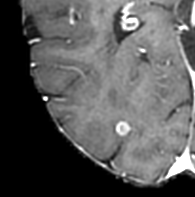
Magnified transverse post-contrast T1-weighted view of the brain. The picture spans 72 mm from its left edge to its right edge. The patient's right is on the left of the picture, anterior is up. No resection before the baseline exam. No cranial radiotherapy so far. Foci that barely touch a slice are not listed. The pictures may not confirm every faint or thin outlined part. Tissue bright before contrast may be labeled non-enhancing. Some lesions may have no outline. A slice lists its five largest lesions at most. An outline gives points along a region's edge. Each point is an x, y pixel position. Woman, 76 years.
- There is an enhancing nodule in the right occipital lobe, measuring 6 × 6 mm. In the picture: outline 119,121 126,121 131,126 126,137 119,137 116,133 115,128.